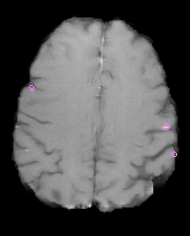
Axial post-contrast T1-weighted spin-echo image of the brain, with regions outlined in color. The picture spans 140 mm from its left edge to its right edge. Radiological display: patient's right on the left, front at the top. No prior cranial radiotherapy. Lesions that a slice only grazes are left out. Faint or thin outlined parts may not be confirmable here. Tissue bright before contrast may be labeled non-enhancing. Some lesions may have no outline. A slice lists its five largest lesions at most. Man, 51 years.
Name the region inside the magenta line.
A poorly enhancing lesion in the right frontal lobe measures 3 mm. An enhancing nodule in the left frontoparietal region measures 5 mm. A poorly enhancing lesion, 3 mm, lies in the left parietal lobe.